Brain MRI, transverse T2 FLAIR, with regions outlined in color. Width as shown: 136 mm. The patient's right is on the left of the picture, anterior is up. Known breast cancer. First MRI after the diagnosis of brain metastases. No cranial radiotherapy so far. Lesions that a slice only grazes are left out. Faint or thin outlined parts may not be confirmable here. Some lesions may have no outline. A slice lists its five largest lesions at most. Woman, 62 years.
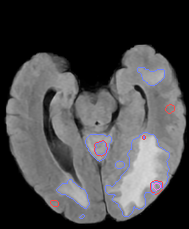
Red: tumor; magenta: non-enhancing core; blue: FLAIR-bright signal (edema).
- Five lesions are outlined on this slice.
- A lesion in the right parieto-occipital region measures 6 × 4 mm.
- A metastasis in the posterior fossa, near the midline measures 11 × 10 mm. Surrounding edema measures 20 × 18 mm on this slice.
- A lesion in the left cerebral hemisphere measures 2 mm. Bright T2/FLAIR signal (edema) of 62 × 42 mm surrounds it.
- In the left occipital lobe there is a lesion, 10 × 9 mm. The bright T2/FLAIR signal around it joins that of the neighboring lesion.
- A metastasis in the left temporal lobe measures 6 × 6 mm. No surrounding edema is seen on this slice.